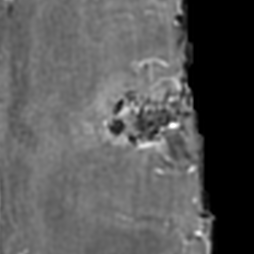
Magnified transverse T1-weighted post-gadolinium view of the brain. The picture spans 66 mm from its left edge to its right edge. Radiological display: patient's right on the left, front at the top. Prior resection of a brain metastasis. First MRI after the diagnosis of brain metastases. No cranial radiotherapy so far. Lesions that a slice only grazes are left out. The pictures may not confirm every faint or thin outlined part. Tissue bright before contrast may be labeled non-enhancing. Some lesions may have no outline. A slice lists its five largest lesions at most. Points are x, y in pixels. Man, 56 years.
- Postoperative cavity in the left frontal lobe, 28 × 18 mm. Position: (131, 116).
- Enhancing tissue at the cavity margin in the left frontal lobe measures 3 mm. Its enhancement is faint at this level. Location in the picture: (102, 105).
- Enhancing tissue at the cavity margin, 7 × 2 mm, lies in the left frontal lobe. Position: (161, 143).
- Enhancement along the surgical cavity in the left frontal lobe measures 4 mm. In the picture: (170, 125).